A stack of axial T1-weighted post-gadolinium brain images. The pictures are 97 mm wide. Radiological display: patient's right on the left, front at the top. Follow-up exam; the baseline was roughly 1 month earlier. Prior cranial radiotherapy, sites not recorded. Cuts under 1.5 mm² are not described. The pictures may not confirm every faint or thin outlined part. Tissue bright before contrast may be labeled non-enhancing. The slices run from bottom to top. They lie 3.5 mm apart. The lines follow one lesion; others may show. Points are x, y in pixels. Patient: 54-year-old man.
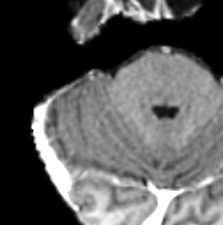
Slice 1: the lesion has no outline here.
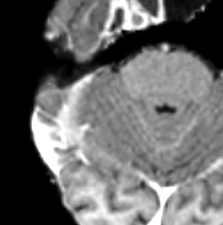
Slice 2: 24 × 14 mm, (68, 124).
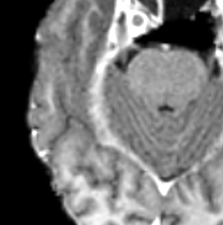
Slice 3: 48 × 18 mm, (94, 105).
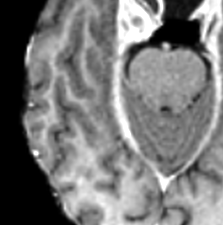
Slice 4: 41 × 12 mm, (116, 74).
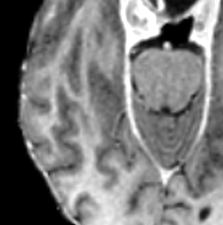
Slice 5: 38 × 6 mm, (129, 106).
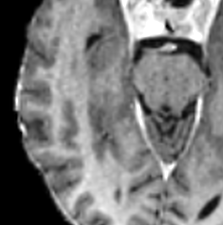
Slice 6: 13 × 5 mm, (138, 103).
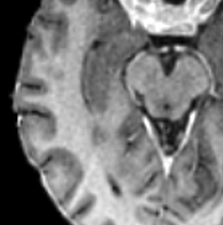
Slice 7: the lesion has no outline here.
There is a metastasis near the tentorium on the right. It measures 48 × 18 mm in the axial plane and 19 mm in total height, with a volume of 2.4 mL.